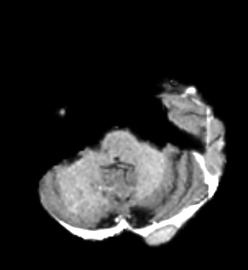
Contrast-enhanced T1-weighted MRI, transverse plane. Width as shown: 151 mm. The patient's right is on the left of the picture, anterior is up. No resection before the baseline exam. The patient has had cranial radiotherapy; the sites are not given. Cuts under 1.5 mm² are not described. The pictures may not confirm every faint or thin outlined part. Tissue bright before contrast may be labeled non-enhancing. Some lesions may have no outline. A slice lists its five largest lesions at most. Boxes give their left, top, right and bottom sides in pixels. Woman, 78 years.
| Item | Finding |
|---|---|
| Lesion 1 | metastatic lesion in the brainstem, 9 × 5 mm; box left=109, top=154, right=124, bottom=162 |